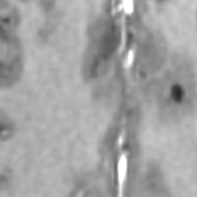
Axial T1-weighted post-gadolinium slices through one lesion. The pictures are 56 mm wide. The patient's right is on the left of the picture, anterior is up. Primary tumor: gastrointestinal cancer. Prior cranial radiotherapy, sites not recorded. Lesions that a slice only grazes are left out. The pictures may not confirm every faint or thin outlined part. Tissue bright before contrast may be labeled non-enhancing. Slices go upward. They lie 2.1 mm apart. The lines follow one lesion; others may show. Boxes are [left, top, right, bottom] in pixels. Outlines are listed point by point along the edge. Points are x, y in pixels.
Slice 1: the lesion has no outline here.
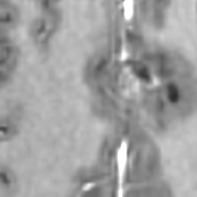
Slice 2: 11 mm long and up to 3 mm thick, outline 125,68 131,68 132,73 139,78 139,82 142,85 147,85 152,82 154,76 161,79 161,84 152,88 143,87 134,93 129,85 124,84 124,79 127,76 124,74.
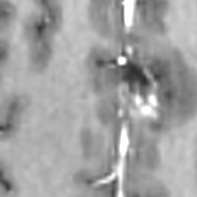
Slice 3: 15 × 9 mm, outline 144,69 154,77 156,99 162,103 157,110 162,116 153,120 135,120 129,116 129,109 135,107 132,95 143,95 149,89 149,81.
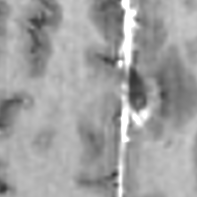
Slice 4: 12 mm long and up to 4 mm thick, outline 147,78 153,78 161,88 161,106 146,119 139,119 136,112 146,105 149,93 153,90 146,84.
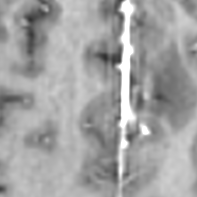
Slice 5: 7 × 3 mm, outline 146,76 149,77 149,80 154,86 149,90 149,98 145,100 144,99 144,78.
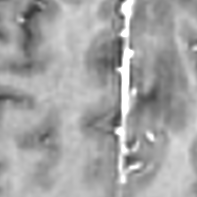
Slice 6: 5 mm, faint, box [144, 78, 149, 95].
{"lesion": "enhancing tissue at the cavity margin in the left cerebral hemisphere", "size": "15 mm in the axial plane and 10 mm in height, 0.32 mL"}